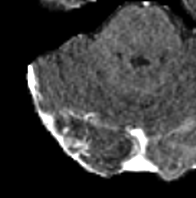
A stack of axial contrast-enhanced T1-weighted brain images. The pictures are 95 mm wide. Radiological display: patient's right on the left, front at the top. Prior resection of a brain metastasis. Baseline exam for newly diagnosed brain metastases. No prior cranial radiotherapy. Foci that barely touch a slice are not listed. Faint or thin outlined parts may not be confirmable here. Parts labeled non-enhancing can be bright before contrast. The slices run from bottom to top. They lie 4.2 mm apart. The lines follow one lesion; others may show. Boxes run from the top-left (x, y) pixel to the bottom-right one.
Slice 1: the lesion has no outline here.
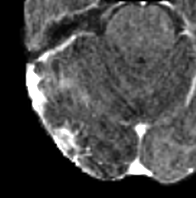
Slice 2: 11 × 6 mm, box (53, 122) to (69, 140).
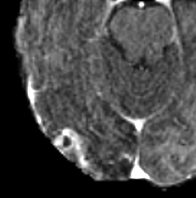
Slice 3: 14 mm long and up to 5 mm thick, box (53, 127) to (79, 148).
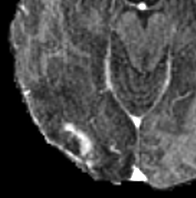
Slice 4: 10 × 6 mm, box (63, 122) to (82, 139).
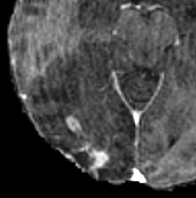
Slice 5: 10 × 6 mm, box (66, 115) to (82, 131).
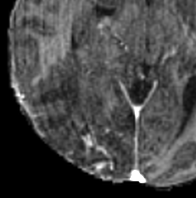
Slice 6: the lesion has no outline here.
There is enhancing tissue at the cavity margin in the right temporo-occipital region. It extends over 14 mm in the axial plane and 20 mm in height; volume 0.68 mL.